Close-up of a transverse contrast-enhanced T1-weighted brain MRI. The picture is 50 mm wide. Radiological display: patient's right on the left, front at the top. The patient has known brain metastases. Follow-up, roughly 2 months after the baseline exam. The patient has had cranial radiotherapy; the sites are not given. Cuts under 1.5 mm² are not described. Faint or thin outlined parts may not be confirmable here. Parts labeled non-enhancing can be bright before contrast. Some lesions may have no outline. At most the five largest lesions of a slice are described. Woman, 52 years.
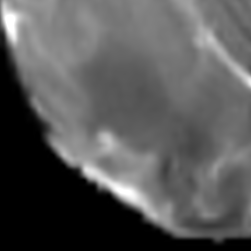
Findings: There is a surgical cavity near the tentorium on the right, 21 × 11 mm on this slice. Enhancement along the surgical cavity over the right occipital region measures 12 mm long and up to 3 mm thick.
Impression: Enhancement along the surgical cavity over the right occipital region.